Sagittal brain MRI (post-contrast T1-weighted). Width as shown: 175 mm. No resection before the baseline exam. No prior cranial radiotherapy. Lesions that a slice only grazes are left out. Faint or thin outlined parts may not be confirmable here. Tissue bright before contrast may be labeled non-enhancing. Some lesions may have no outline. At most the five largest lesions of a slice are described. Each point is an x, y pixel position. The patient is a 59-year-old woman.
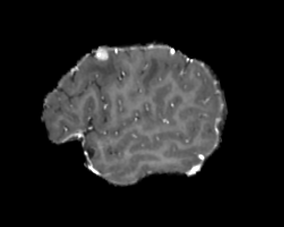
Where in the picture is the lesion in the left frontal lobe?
(101, 54).
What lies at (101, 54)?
An enhancing nodule, 10 × 9 mm, lies in the left frontal lobe.
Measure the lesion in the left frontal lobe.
About 10 × 9 mm.